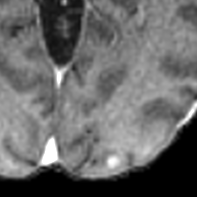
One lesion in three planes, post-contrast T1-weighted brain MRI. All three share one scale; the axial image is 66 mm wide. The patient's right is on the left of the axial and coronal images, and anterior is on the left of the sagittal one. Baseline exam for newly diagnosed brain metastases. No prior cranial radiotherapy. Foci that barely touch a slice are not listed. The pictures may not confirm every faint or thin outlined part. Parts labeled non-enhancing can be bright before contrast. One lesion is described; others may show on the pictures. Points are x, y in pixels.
Axial: 6 × 5 mm, (113, 161).
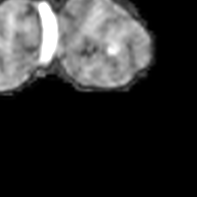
Coronal: 6 × 5 mm, (113, 48).
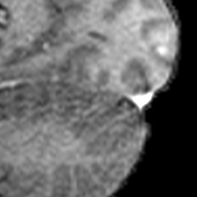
Sagittal: 7 × 5 mm, (162, 49).
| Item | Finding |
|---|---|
| Lesion | enhancing lesion in the left occipital lobe |
| Size | 6 × 5 mm axial, 6 mm high, 0.07 mL |